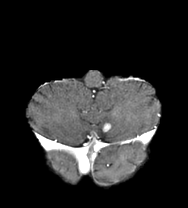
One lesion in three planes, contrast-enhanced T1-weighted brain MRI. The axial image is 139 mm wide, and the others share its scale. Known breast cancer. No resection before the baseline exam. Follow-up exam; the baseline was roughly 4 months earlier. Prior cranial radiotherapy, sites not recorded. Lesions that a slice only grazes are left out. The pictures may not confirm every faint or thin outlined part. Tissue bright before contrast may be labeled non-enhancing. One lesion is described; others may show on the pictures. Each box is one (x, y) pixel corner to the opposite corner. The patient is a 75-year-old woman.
Axial: 9 × 7 mm, box (102, 122) to (112, 133).
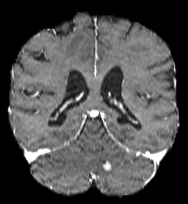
Coronal: 10 × 8 mm, box (101, 159) to (112, 172).
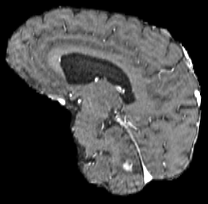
Sagittal: 11 × 10 mm, box (122, 159) to (133, 172).
Findings: The images show an enhancing nodule in the left medial cerebellum. It measures 9 × 7 mm in the axial plane and 10 mm in total height, with a volume of 0.31 mL. The non-enhancing core makes up 9% of its volume.